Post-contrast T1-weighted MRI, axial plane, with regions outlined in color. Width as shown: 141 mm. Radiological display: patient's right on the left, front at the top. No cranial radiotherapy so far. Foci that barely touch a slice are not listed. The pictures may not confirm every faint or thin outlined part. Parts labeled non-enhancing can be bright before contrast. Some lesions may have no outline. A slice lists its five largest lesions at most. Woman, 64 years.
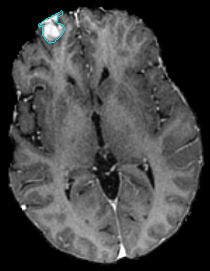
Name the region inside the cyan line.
In the right frontal lobe there is an enhancing metastasis, 23 × 17 mm.